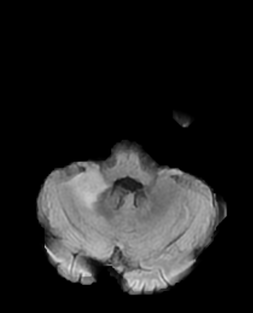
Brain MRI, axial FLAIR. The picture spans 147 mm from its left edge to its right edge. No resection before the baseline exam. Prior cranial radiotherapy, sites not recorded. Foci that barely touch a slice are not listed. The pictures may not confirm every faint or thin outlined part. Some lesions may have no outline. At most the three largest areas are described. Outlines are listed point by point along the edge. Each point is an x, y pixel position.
Bright signal of 22 × 21 mm, edema or treatment change, lies around a 4 mm lesion in the right cerebellar hemisphere. Extent of the bright signal: outline 90,173 96,173 106,184 105,191 99,196 99,199 92,209 87,208 76,197 69,185 73,177 77,175 87,175. Edema of 5 × 3 mm is seen at this level, with no outlined lesion in it. Extent of the bright signal: outline 101,218 103,219 103,223 95,222 95,219.